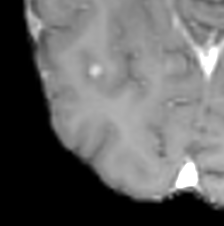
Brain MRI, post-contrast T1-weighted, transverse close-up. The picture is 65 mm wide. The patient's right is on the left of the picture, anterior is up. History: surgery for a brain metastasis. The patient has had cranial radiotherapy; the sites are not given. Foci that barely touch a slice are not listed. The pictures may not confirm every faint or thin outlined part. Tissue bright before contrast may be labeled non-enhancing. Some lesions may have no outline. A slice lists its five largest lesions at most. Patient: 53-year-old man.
- An enhancing nodule, 5 mm, lies in the right temporo-occipital region.